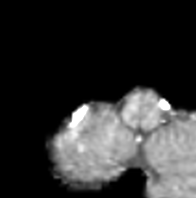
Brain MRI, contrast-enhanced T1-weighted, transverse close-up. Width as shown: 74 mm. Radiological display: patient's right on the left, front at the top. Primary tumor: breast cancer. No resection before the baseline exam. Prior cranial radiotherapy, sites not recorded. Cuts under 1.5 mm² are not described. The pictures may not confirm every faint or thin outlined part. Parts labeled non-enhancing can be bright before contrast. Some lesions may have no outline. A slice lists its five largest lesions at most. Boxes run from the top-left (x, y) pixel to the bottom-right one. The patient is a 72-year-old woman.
- In the right cerebellar hemisphere there is an enhancing metastasis, 4 mm. In the picture: box (78, 145) to (85, 152).